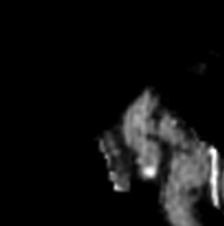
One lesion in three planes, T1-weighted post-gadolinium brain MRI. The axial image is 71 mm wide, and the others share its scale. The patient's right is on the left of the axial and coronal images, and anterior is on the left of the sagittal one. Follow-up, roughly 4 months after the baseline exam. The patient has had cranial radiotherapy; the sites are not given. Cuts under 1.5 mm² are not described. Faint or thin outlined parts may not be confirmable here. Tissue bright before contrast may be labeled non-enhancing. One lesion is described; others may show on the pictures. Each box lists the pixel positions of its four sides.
Axial: 5 × 4 mm, box left=141, top=165, right=157, bottom=178.
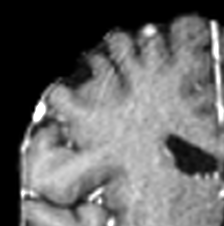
Coronal: 5 × 4 mm, box left=141, top=25, right=157, bottom=37.
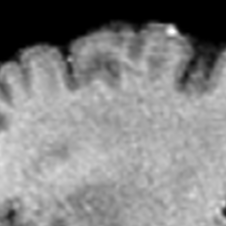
Sagittal: 5 × 4 mm, box left=165, top=24, right=179, bottom=37.
There is an enhancing nodule in the right frontal region. It measures 5 × 4 mm in the axial plane and 4 mm in total height, with a volume of 0.04 mL.